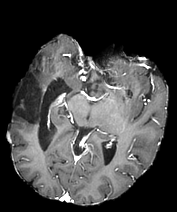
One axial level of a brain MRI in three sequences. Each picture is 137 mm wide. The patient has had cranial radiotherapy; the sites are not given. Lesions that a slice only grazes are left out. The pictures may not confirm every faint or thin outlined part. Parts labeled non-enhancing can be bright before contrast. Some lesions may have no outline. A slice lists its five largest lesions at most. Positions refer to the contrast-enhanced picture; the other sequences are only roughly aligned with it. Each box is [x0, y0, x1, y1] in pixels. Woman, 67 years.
Post-contrast T1-weighted image.
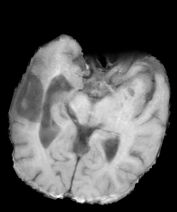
Unenhanced T1-weighted image.
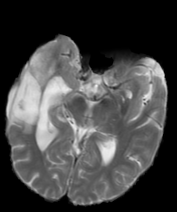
T2-weighted image.
There is a surgical cavity in the right temporal lobe, 41 × 25 mm on this slice. T2/FLAIR-bright signal of 32 × 21 mm, edema or treatment change, borders it. Position: box [14, 72, 43, 125].